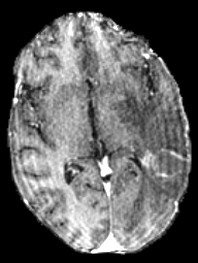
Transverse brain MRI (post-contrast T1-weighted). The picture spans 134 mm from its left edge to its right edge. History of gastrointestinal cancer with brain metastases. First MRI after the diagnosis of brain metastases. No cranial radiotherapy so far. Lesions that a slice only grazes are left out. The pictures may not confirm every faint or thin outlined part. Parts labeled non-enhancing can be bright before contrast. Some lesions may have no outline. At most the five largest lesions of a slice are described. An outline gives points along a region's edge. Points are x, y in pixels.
- There is a surgical cavity in the left temporal lobe, 34 × 22 mm on this slice. Position: outline 160,149 168,149 183,156 184,159 189,159 190,175 183,175 180,172 170,182 167,179 156,179 155,173 159,172 150,166 144,165 142,159 150,159 149,154 156,155.
- Enhancement along the surgical cavity, 24 × 17 mm in four parts, lies in the left temporal lobe. Location in the picture: largest parts at outline 141,160 146,165 151,166 156,171 159,173 154,173 151,171 149,171 144,166 141,165 and outline 147,151 151,152 150,157 152,159 143,159 and outline 155,152 158,152 158,155 155,155.